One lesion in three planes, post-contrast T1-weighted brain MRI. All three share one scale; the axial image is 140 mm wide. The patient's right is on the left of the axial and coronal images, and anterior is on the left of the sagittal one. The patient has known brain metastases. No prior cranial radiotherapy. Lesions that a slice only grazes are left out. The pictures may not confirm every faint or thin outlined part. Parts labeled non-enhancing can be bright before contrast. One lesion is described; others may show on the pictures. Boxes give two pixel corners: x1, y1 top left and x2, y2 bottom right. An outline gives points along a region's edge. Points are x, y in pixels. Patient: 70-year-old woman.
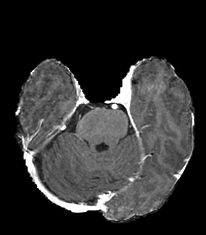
Axial: 32 mm long and up to 10 mm thick, outline 131,66 135,66 135,68 131,78 133,89 131,95 130,108 127,109 118,103 113,102 106,104 105,102 106,101 109,101 115,98 120,93 120,88 122,86 122,79 125,77.
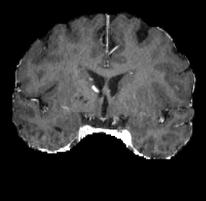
Coronal: 30 mm from end to end in two parts, parts at box x1=105 y1=129 x2=133 y2=147 and box x1=134 y1=150 x2=142 y2=156.
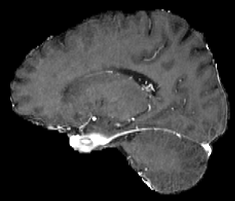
Sagittal: 29 mm long and up to 8 mm thick, box x1=68 y1=133 x2=110 y2=152.
There is a plaque-like enhancing deposit over the left frontotemporal region. It extends over 32 mm in the axial plane and 21 mm in height; volume 1.7 mL.